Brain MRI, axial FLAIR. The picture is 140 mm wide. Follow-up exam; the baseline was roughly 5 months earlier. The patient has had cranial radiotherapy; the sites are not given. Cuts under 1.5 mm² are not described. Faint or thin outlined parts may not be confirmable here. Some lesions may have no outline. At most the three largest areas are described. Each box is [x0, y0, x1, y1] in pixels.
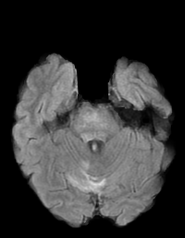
Bright signal of 32 × 22 mm, edema or treatment change, lies around a 9 × 8 mm lesion in the right cerebellar hemisphere. Extent of the bright signal: box [67, 162, 106, 196]. An area of bright signal 23 × 19 mm across, edema or treatment change, touches no outlined lesion on this slice. Extent of the bright signal: box [77, 111, 107, 135]. An area of bright signal 12 × 7 mm across, edema or treatment change, touches no outlined lesion on this slice. Extent of the bright signal: box [81, 132, 96, 141].